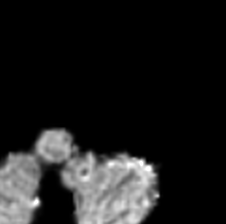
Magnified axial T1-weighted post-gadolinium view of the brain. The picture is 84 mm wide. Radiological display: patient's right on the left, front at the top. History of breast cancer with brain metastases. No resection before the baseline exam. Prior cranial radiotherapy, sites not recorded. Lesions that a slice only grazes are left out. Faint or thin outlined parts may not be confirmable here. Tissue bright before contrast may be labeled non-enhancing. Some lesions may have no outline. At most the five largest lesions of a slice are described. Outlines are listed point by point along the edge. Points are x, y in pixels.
Findings: In the left cerebellar hemisphere there is an enhancing lesion, 8 × 6 mm. It has a non-enhancing center. Location in the picture: outline (81, 163) (89, 163) (92, 166) (92, 177) (89, 182) (79, 182) (78, 180) (76, 171).
Impression: Enhancing nodule in the left cerebellar hemisphere.